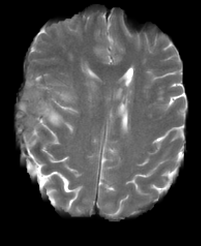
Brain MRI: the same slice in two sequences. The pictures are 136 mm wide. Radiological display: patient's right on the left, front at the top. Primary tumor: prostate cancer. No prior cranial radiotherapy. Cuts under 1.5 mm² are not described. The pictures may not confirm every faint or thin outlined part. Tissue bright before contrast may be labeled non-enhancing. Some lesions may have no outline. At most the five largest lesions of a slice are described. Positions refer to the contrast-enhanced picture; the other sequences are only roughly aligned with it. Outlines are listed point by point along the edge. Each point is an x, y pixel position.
T2-weighted image.
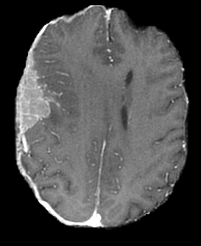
Post-contrast T1-weighted image.
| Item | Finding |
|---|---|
| Lesion 1 | sheet-like enhancing lesion over the right frontoparietal region, 150 mm from end to end in four parts, with a part labeled non-enhancing, edema 27 × 22 mm beside it; largest parts at outline 46,24 48,25 37,41 35,49 32,51 34,62 32,68 37,71 39,78 37,83 42,88 44,95 54,100 51,106 51,115 48,118 40,119 37,122 37,128 32,131 28,130 21,141 17,142 19,129 15,126 16,90 26,66 28,50 32,46 32,42 37,34 and outline 31,137 34,137 35,141 32,143 31,147 26,150 21,149 18,151 21,152 21,165 37,187 37,190 42,200 48,203 58,215 68,220 67,226 54,218 37,201 35,197 35,191 30,187 27,181 29,179 28,178 25,176 23,177 19,172 15,160 15,150 20,146 23,146 26,143 26,139 and outline 90,5 92,5 92,7 86,10 84,13 74,18 69,23 65,23 65,22 62,19 56,24 49,24 50,21 54,21 57,18 64,15 68,19 69,19 70,17 75,13 80,12 86,9 87,7 88,7 |